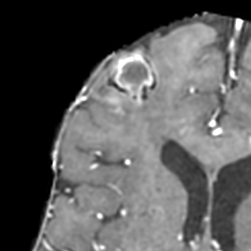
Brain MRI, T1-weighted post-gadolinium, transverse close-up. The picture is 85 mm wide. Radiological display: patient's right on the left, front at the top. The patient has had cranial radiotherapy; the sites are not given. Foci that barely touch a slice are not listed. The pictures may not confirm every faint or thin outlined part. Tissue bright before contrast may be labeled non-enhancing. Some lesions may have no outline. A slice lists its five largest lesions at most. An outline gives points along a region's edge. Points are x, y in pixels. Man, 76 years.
There is a metastasis in the right frontal lobe, measuring 21 × 17 mm. It is partly non-enhancing. In the picture: outline 136,51 154,60 160,83 155,81 144,93 141,104 129,102 115,107 106,101 104,89 109,84 123,90 112,82 112,67 121,55.